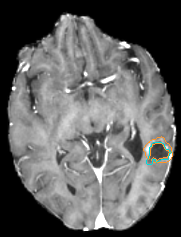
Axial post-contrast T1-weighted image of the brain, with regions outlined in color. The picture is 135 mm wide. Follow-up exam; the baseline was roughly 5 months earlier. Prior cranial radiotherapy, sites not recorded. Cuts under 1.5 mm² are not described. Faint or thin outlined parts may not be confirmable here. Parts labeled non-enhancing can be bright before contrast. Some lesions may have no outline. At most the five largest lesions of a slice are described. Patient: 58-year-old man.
Orange: tumor; cyan: surgical cavity.
{"cavity": "in the left temporal lobe, 20 × 15 mm", "lesion 1": "enhancing tissue at the cavity margin in the left temporal lobe, 22 × 20 mm in two parts"}